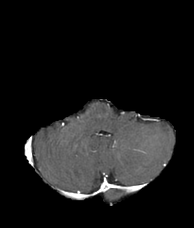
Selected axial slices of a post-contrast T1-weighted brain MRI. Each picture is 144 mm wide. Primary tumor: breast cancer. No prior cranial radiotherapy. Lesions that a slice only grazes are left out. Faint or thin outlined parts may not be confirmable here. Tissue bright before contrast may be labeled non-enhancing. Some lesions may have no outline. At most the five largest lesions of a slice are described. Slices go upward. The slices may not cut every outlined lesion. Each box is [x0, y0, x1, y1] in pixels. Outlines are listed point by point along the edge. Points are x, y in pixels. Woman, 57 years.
Slice 1: No lesion marked on this slice.
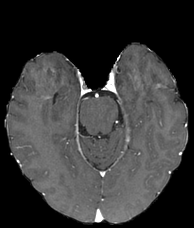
Slice 2: No lesion marked on this slice.
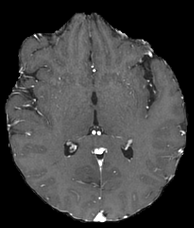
Slice 3: No lesion marked on this slice.
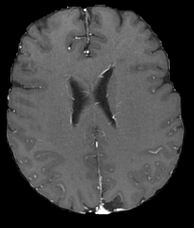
Slice 4: No lesion marked on this slice.
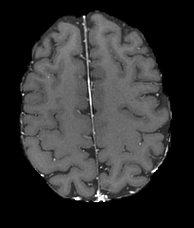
Slice 5: No metastasis recorded here.
{"metastases": "none outlined"}